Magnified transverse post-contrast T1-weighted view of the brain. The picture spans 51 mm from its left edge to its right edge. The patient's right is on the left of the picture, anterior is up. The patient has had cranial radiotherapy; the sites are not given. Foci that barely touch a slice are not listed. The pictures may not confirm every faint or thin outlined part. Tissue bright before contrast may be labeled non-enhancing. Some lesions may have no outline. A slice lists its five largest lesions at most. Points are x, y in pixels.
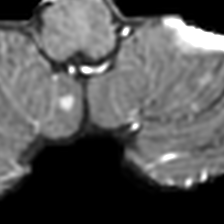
- There is an enhancing metastasis in the cerebellum near the midline, measuring 4 mm. Location in the picture: (67, 101).
- An enhancing lesion, 5 × 2 mm, lies in the left cerebellar hemisphere. Position: (169, 156).
- An enhancing metastasis in the left cerebellar hemisphere measures 2 mm. Position: (194, 106).
- There is a faint lesion in the left cerebellar hemisphere, measuring 4 mm. Position: (206, 78).